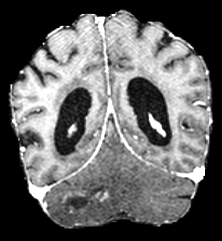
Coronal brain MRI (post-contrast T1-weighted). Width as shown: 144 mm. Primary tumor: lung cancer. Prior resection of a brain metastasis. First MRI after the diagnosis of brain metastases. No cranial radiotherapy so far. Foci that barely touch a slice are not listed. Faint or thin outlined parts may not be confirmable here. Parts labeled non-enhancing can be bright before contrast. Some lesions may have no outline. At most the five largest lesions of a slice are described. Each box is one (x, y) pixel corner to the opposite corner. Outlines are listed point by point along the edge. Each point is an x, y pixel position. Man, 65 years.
Findings: A resection cavity of 28 × 20 mm lies in the right cerebellar hemisphere. Position: outline 64,186 79,186 80,189 85,192 102,189 102,195 100,196 100,192 92,192 91,192 94,194 92,200 94,202 93,207 88,211 77,214 71,210 66,211 65,205 60,201 65,191. There is enhancement along the surgical cavity in the right cerebellar hemisphere, measuring 33 × 10 mm in three parts. Location in the picture: parts at outline 61,203 65,203 65,209 61,208 and outline 69,210 75,212 75,215 70,215 and outline 105,191 109,192 109,198 107,198 102,202 99,202 96,198 95,200 95,205 93,205 94,203 92,199 94,198 91,196 93,196 97,192 101,193. Enhancement along the surgical cavity, 4 mm, lies in the right cerebellar hemisphere. It is faint on this slice. Position: box (80, 209) to (86, 210). In the right cerebellar hemisphere there is enhancement along the surgical cavity, 2 mm. Location in the picture: box (83, 190) to (86, 192).
Impression: Enhancement along the surgical cavity in the right cerebellar hemisphere.